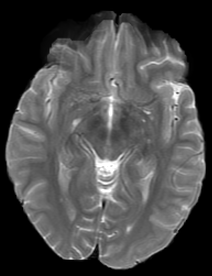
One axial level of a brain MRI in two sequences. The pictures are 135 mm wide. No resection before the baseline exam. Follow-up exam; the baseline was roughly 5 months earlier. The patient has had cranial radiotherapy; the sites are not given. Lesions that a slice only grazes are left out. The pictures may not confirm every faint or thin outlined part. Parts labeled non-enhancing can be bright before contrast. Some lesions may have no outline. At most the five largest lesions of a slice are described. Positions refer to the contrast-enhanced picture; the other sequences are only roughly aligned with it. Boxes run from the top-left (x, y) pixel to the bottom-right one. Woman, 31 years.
T2-weighted image.
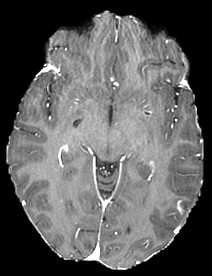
Post-contrast T1-weighted image.
In the right cerebral hemisphere there is a lesion, 3 mm. It is faint on this slice. In the picture: box (59, 200) to (64, 204). There is an enhancing metastasis in the left temporal lobe, measuring 10 × 5 mm. In the picture: box (176, 200) to (185, 215).